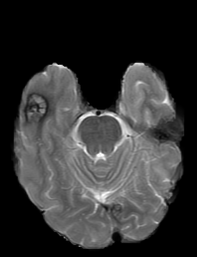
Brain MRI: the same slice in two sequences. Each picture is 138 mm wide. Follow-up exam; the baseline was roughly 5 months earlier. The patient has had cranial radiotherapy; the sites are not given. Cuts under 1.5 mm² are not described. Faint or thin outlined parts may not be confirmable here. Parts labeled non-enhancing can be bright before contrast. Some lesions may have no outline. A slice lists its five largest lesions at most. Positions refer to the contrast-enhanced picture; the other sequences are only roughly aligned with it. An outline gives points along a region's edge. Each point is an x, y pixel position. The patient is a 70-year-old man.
T2-weighted image.
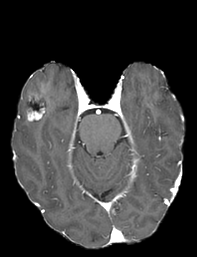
T1-weighted post-gadolinium image.
Findings: Two lesions are outlined on this slice. A metastatic lesion in the right temporal lobe measures 21 × 14 mm in two parts. It has a part labeled non-enhancing. Location in the picture: parts at outline 30,107 36,109 45,108 46,110 43,118 34,122 28,121 27,109 and outline 31,94 42,95 47,104 43,106 40,102 34,99 31,100 30,99. There is a lesion near the tentorium on the left, measuring 16 × 12 mm. It has a part labeled non-enhancing. In the picture: outline 121,203 131,206 132,210 122,221 116,221 111,215 111,208.
Impression: Multiple brain metastases.